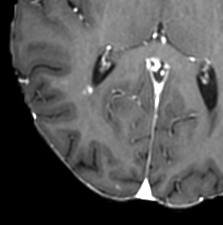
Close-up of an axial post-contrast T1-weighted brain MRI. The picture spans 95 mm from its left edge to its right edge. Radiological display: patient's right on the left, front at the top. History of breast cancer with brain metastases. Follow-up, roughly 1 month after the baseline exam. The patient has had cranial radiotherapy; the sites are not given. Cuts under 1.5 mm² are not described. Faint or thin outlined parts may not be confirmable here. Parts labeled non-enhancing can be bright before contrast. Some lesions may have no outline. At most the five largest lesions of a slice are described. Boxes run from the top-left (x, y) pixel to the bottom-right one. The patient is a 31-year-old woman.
An enhancing lesion, 5 × 4 mm, lies in the right cerebral hemisphere. Position: box (82, 85) to (94, 95). A metastasis in the right occipital lobe measures 4 mm. Location in the picture: box (115, 185) to (122, 191).